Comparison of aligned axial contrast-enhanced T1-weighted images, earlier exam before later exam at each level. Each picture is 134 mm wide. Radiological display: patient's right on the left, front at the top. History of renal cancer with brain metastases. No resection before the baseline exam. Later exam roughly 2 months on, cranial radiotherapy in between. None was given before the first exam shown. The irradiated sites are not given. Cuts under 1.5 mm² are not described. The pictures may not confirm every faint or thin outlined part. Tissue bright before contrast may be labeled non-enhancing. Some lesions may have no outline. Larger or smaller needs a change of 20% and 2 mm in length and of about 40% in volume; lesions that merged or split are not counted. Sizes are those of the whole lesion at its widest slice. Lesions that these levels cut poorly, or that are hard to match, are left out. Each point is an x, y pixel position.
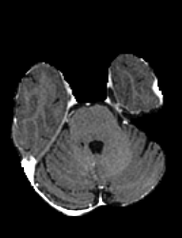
Level 1, earlier: lesion over the left temporal region, 23 mm, (155, 89).
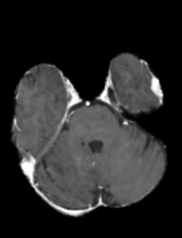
Level 1, later: the lesion over the left temporal region measures 26 mm, previously 23 mm (volume 0.79 to 1.1 mL), (155, 86).
Outlined metastases on the whole exam: one earlier, one now. Their volume is 1.1 mL, previously 0.79 mL.